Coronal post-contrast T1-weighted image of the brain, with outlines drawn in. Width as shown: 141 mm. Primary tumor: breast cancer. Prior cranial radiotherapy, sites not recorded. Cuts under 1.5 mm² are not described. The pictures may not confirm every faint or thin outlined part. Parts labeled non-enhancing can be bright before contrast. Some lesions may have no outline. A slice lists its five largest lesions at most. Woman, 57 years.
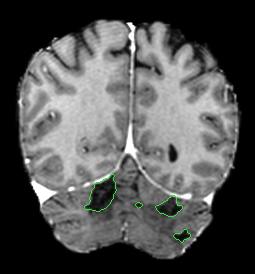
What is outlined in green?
A resection cavity of 24 × 13 mm lies in the right posterior fossa. A resection cavity of 9 × 6 mm lies in the left cerebellar hemisphere.